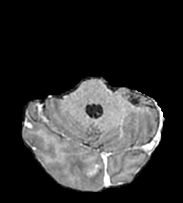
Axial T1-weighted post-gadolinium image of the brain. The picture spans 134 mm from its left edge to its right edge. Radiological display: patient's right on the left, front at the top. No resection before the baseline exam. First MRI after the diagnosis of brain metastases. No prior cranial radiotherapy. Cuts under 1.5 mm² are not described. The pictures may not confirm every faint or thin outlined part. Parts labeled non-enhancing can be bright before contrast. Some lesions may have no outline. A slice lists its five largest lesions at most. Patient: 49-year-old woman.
Findings: There is a metastasis in the right cerebral hemisphere, measuring 13 × 9 mm.
Impression: Metastasis in the right cerebral hemisphere.